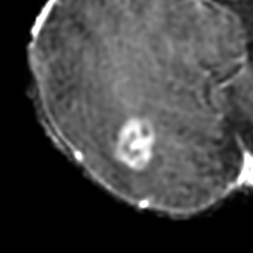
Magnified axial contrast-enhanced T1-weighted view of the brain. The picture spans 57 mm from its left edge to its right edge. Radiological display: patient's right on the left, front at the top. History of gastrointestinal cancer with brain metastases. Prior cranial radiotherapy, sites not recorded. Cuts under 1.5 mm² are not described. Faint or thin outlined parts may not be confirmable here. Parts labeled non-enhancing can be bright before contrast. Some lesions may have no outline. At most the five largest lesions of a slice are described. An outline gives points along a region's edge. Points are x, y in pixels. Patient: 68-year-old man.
In the right cerebellar hemisphere there is an enhancing metastasis, 13 × 11 mm. In the picture: outline (128, 117) (147, 117) (158, 135) (155, 159) (144, 170) (128, 170) (111, 157) (111, 140).